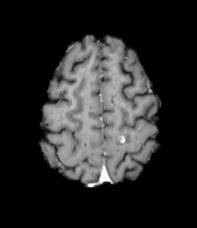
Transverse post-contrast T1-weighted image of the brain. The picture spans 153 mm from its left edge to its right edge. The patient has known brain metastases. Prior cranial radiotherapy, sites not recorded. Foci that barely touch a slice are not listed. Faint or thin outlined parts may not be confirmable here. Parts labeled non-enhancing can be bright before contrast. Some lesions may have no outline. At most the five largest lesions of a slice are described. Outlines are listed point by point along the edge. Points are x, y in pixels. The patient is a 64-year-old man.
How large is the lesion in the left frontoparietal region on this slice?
About 8 × 7 mm.
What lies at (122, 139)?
In the left frontoparietal region there is an enhancing metastasis, 8 × 7 mm.
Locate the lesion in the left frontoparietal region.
Outline 120,135 125,135 126,143 121,144 119,142 117,137.